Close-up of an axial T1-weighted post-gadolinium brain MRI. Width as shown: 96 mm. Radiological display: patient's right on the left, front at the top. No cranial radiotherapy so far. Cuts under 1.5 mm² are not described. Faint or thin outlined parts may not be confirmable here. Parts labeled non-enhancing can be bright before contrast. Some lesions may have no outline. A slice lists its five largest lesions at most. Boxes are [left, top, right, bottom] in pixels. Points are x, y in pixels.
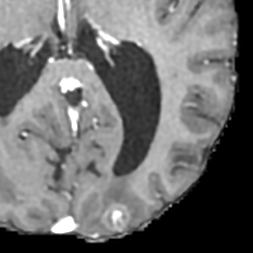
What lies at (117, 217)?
There is an enhancing lesion in the left occipital lobe, measuring 13 × 12 mm.
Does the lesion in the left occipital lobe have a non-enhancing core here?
No non-enhancing core is outlined in it.
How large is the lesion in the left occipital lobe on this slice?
About 13 × 12 mm.